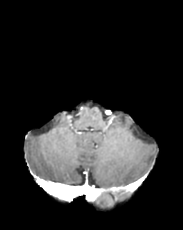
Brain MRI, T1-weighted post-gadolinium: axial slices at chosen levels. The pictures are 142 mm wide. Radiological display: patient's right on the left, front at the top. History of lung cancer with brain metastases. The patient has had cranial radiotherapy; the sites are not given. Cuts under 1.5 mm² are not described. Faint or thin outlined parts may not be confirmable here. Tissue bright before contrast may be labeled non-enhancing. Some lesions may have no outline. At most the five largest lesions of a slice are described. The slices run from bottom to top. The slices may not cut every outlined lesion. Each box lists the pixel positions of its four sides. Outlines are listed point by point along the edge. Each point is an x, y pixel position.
Slice 1: No lesion marked on this slice.
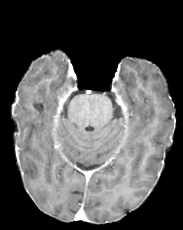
Slice 2: No metastasis recorded here.
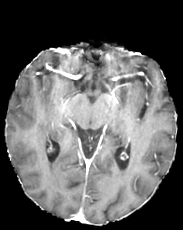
Slice 3: No lesion marked on this slice.
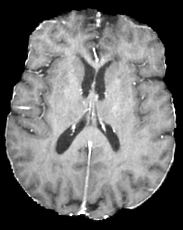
Slice 4: Poorly enhancing lesion near the midline, 3 mm, box left=82, top=101, right=85, bottom=105.
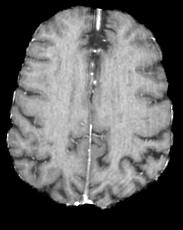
Slice 5: No metastasis is outlined at this level.
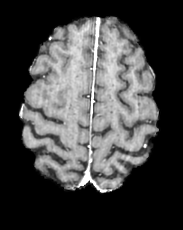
Slice 6: No lesion marked on this slice.
Findings: A single metastasis is outlined near the midline: 3 mm, 0.005 mL.